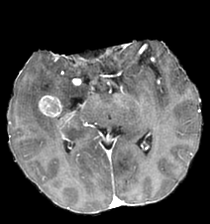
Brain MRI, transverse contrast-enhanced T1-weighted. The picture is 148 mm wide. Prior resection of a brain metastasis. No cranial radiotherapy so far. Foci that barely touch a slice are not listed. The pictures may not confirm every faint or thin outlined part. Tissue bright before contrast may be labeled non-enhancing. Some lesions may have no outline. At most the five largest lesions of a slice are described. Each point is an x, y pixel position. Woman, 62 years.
Findings: There is a metastatic lesion in the right cerebral hemisphere, measuring 19 × 16 mm. Position: (51, 106).
Impression: Metastasis in the right cerebral hemisphere.